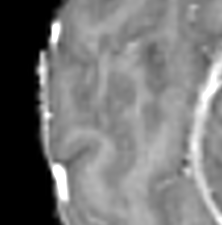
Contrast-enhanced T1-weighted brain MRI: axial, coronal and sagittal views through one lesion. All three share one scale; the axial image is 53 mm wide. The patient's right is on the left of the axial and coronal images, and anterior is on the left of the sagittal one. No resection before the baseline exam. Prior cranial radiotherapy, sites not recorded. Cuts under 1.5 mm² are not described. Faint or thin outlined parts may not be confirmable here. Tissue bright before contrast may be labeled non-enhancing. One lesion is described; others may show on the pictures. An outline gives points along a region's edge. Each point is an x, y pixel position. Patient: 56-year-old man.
Axial: 22 mm long and up to 3 mm thick, outline 41,53 49,59 49,110 51,115 49,118 49,143 47,145 40,141 40,126 43,120 43,114 40,109 42,88 37,67 40,63.
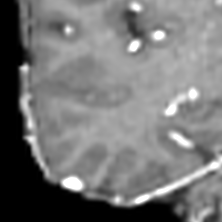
Coronal: 20 mm long and up to 3 mm thick, outline 22,92 31,94 28,105 32,117 37,120 37,129 34,132 40,146 40,157 49,167 48,174 43,173 37,160 31,155 31,145 24,139 24,131 28,128 24,124 25,120 19,108 19,95.
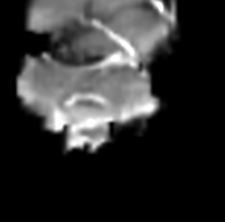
Sagittal: 27 mm from end to end in two parts, parts at outline 144,98 154,100 153,110 109,111 138,114 114,120 106,132 109,136 96,147 86,144 68,151 66,130 57,131 45,126 56,107 100,110 104,103 119,104 and outline 74,92 99,92 108,101 83,99 73,105 64,104 63,100.
Findings: There is a thin, surface-based enhancing metastasis over the right temporal region. It extends over 22 mm in the axial plane and 20 mm in height; volume 0.53 mL.